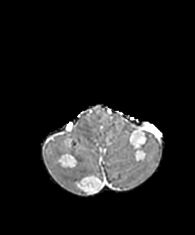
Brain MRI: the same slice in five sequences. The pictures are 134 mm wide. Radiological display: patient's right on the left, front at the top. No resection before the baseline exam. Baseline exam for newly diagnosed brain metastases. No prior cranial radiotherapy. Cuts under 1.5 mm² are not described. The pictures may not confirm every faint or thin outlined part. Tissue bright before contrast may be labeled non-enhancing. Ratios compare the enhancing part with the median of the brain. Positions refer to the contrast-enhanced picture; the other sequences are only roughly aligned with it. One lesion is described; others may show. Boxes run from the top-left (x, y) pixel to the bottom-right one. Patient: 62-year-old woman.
Post-contrast T1-weighted image.
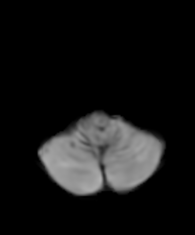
Diffusion-weighted image.
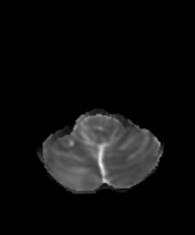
ADC map.
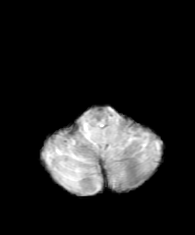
Susceptibility-weighted image.
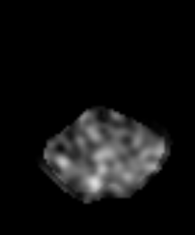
ASL perfusion image.
- In the right cerebellar hemisphere there is a metastasis, 37 × 16 mm in two parts. Location in the picture: parts at box (58, 154) to (76, 168) and box (77, 175) to (103, 195).
- The ADC of the enhancing part is about 1.1 times that of brain.
- There is no marked susceptibility signal loss in it.
- The ASL signal of the enhancing part is about 2.0 times that of brain.